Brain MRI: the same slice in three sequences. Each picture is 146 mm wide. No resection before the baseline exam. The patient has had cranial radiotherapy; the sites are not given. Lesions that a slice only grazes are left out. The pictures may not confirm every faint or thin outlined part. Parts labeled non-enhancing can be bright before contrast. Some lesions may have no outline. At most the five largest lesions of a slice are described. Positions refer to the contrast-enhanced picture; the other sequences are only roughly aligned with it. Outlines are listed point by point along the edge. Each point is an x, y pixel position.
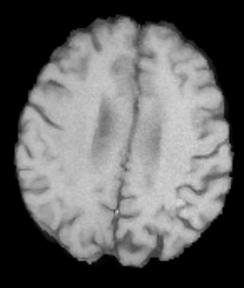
Pre-contrast T1-weighted image.
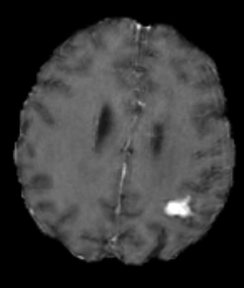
T1-weighted post-gadolinium image.
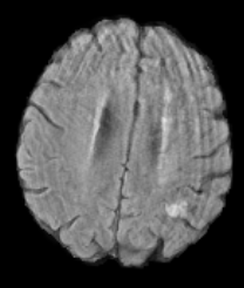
FLAIR image.
Findings: In the left parietal lobe there is an enhancing lesion, 19 × 16 mm. It is partly non-enhancing. Location in the picture: outline 185,196 191,196 191,203 189,204 189,206 191,208 191,211 195,213 194,216 170,217 164,214 165,204 169,200 183,199.
Impression: Metastatic lesion in the left parietal lobe.